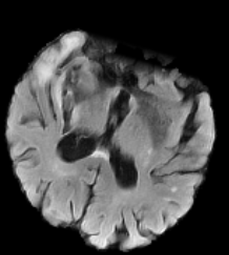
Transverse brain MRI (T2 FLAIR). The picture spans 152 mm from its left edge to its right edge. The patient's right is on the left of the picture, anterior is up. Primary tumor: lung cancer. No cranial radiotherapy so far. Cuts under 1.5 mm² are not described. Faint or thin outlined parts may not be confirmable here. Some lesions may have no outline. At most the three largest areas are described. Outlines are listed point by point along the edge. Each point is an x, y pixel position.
{"edema 1": "52 × 22 mm in the right cerebral hemisphere; outline 75,37 81,37 81,46 78,50 68,55 66,60 63,62 63,66 61,67 60,73 58,75 61,78 62,78 67,72 71,74 64,90 62,113 60,106 57,102 56,84 55,82 54,84 48,84 47,82 45,82 45,80 40,77 40,68 42,67 43,61 46,59 49,53 54,49 65,48 67,40 73,39"}